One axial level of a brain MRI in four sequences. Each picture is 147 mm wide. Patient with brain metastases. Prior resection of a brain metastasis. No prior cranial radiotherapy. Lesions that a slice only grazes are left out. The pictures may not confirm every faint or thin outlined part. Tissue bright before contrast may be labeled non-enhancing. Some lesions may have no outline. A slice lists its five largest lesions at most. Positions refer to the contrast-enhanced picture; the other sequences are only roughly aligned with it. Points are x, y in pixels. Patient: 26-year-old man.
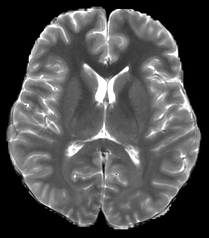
T2-weighted image.
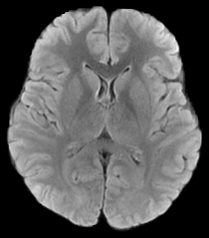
FLAIR image.
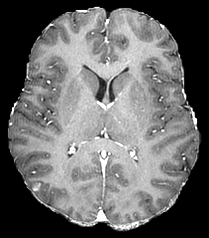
Post-contrast T1-weighted image.
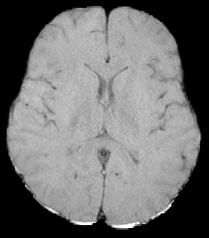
Pre-contrast T1-weighted image.
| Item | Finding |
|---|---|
| Lesion 1 | enhancing nodule in the right cerebral hemisphere, 8 × 5 mm; (37, 187) |